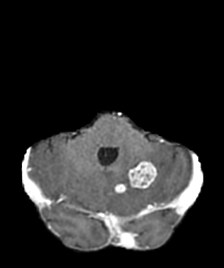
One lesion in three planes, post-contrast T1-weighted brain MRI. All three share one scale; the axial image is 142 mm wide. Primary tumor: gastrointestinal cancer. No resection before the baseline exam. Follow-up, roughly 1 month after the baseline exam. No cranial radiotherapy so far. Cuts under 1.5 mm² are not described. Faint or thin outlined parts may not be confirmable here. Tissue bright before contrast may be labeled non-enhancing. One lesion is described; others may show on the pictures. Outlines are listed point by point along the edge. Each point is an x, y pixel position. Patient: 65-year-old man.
Axial: 20 × 16 mm, outline 141,160 148,160 157,168 156,179 146,189 132,187 127,175.
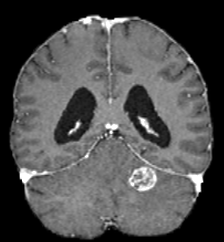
Coronal: 19 × 16 mm, outline 141,167 153,168 156,172 157,184 154,189 138,192 127,182 135,168.
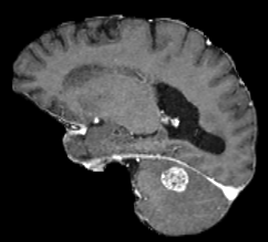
Sagittal: 19 × 18 mm, outline 171,167 184,168 189,176 187,189 182,194 165,189 160,182 162,172.
{"lesion": "metastasis in the left posterior fossa", "size": "20 × 16 mm axial, 17 mm high, 2.7 mL", "non-enhancing core": "9%"}